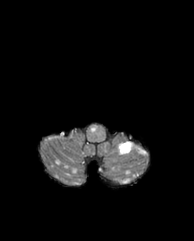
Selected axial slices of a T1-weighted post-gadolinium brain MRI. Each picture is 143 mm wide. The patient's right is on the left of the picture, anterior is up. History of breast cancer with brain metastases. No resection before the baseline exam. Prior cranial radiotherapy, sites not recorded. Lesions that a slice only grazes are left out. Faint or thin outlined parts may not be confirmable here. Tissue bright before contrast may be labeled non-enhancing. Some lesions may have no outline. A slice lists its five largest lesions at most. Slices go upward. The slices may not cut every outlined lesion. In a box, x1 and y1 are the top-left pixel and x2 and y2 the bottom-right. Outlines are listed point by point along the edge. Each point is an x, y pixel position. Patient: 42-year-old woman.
Slice 1: Enhancing metastasis in the right cerebellar hemisphere, 4 mm; enhancing lesion in the right cerebellar hemisphere, 4 mm; enhancing metastasis in the brainstem, 4 mm; metastasis in the left cerebellar hemisphere, 12 × 10 mm; enhancing nodule in the left cerebellar hemisphere, 6 × 3 mm (nine outlined lesions in all).
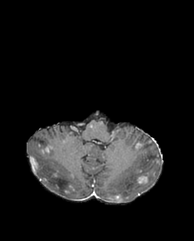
Slice 2: Thin, surface-based enhancing metastasis over the right cerebellar hemisphere, 11 mm long and up to 4 mm thick; enhancing metastasis in the right cerebellar hemisphere, 6 × 4 mm; enhancing nodule in the right cerebellar hemisphere, 5 × 4 mm in two parts; enhancing nodule in the left cerebellar hemisphere, 6 × 4 mm; enhancing metastasis in the left cerebellar hemisphere, 9 × 8 mm (11 outlined lesions in all).
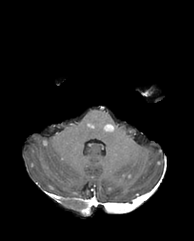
Slice 3: Metastasis in the right cerebellar hemisphere, 4 mm; enhancing nodule near the midline, 8 × 7 mm; enhancing metastasis in the brainstem, 6 × 3 mm; enhancing lesion in the left posterior fossa, 8 × 7 mm; poorly enhancing lesion in the left cerebellar hemisphere, 3 mm, box x1=122 y1=174 x2=125 y2=177 (nine outlined lesions in all).
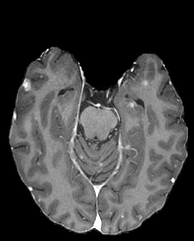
Slice 4: Enhancing nodule in the right temporal lobe, 10 × 8 mm; enhancing lesion in the right medial cerebellum, 4 mm; enhancing lesion in the cerebellum near the midline, 3 mm; enhancing lesion in the left cerebral hemisphere, 3 mm; enhancing metastasis in the left occipital lobe, 4 mm (11 outlined lesions in all).
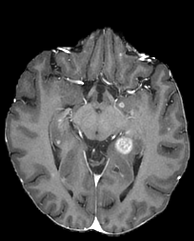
Slice 5: Enhancing metastasis in the right temporal lobe, 4 mm; poorly enhancing lesion in the right parieto-occipital region, 3 mm, box x1=62 y1=178 x2=66 y2=182; metastasis in the left cerebral hemisphere, 14 × 13 mm; enhancing metastasis in the left cerebral hemisphere, 4 mm; faint lesion in the left cerebral hemisphere, 3 mm, box x1=130 y1=111 x2=134 y2=115 (nine outlined lesions in all).
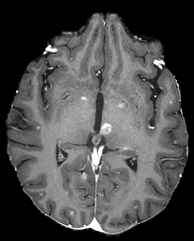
Slice 6: Metastasis in the right occipital lobe, 4 mm; enhancing lesion in the right parieto-occipital region, 7 × 5 mm; metastasis in the right cerebral hemisphere, 5 mm; enhancing nodule on the left, 10 × 9 mm; metastatic lesion in the left cerebral hemisphere, 7 × 3 mm (11 outlined lesions in all).
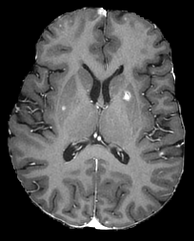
Slice 7: Enhancing metastasis in the right deep gray matter, 4 mm; metastasis in the right frontal lobe, 6 × 5 mm; lesion in the left parieto-occipital region, 4 mm, box x1=105 y1=220 x2=109 y2=225; metastasis in the left deep gray matter, 8 × 7 mm; enhancing nodule in the left temporoparietal region, 2 mm.
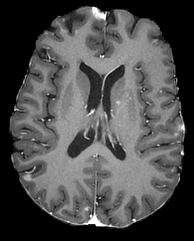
Slice 8: Enhancing metastasis in the right temporoparietal region, 7 × 6 mm; enhancing lesion in the paramedian parieto-occipital region, 4 mm; enhancing lesion in the right frontal lobe, 12 × 7 mm; metastasis in the left deep gray matter, 4 mm; enhancing nodule in the left parietal lobe, 5 × 4 mm (seven outlined lesions in all).
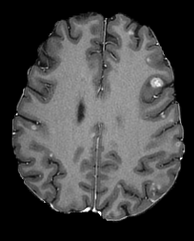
Slice 9: Enhancing nodule in the right parietal lobe, 4 mm; enhancing nodule in the left frontal lobe, 4 mm; metastasis in the left frontal lobe, 11 × 9 mm; lesion in the left parietal lobe, 5 mm, box x1=156 y1=185 x2=161 y2=190; enhancing lesion in the left parietal lobe, 4 mm (13 outlined lesions in all).
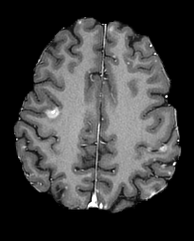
Slice 10: Enhancing nodule in the right frontal lobe, 11 × 9 mm; enhancing nodule in the paramedian frontal region, 4 mm; lesion in the paramedian frontal region, 3 mm, box x1=112 y1=55 x2=116 y2=58; enhancing nodule in the left parietal lobe, 4 mm; enhancing lesion in the left parietal lobe, 6 × 5 mm (ten outlined lesions in all).
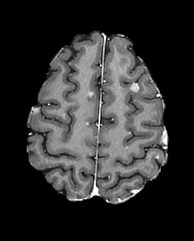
Slice 11: Metastasis in the right frontal lobe, 6 × 6 mm; metastasis in the right frontal lobe, 5 × 5 mm; enhancing nodule in the left frontal lobe, 9 × 7 mm; metastasis in the left frontoparietal region, 4 mm; enhancing nodule in the left frontoparietal region, 10 × 6 mm (nine outlined lesions in all).
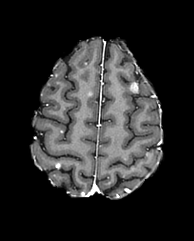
Slice 12: Enhancing lesion in the right frontoparietal region, 6 × 5 mm; metastasis in the right frontal lobe, 3 mm; metastasis in the right parietal lobe, 4 mm; metastasis in the right frontal lobe, 5 mm; enhancing nodule in the left frontal lobe, 9 × 7 mm (11 outlined lesions in all).
Outlined metastases on these slices: 110. The largest by volume lies in the left cerebral hemisphere and measures 14 × 13 mm.